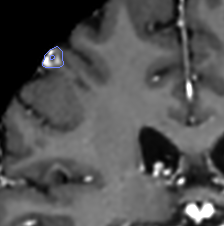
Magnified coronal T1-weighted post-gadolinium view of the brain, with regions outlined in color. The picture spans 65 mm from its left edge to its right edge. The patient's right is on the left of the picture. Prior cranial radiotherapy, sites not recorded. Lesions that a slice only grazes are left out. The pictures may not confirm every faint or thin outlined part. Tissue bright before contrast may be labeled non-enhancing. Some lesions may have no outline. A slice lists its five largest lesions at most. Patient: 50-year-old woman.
Blue: tumor.
- There is an enhancing metastasis at the surface of the right frontal lobe, measuring 7 × 6 mm.